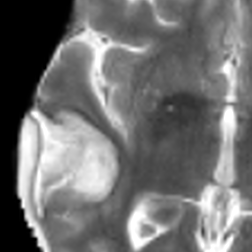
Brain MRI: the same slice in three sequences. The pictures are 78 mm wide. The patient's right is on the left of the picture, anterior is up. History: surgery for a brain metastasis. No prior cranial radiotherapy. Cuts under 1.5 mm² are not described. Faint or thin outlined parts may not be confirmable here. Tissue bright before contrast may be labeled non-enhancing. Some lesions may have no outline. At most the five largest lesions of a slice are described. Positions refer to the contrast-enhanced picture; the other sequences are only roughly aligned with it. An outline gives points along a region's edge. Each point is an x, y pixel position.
T2-weighted image.
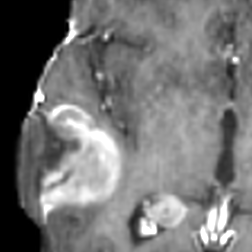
Contrast-enhanced T1-weighted image.
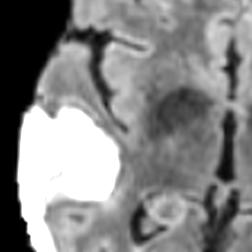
FLAIR image.
Postoperative cavity in the right cerebral hemisphere, 37 × 30 mm. T2/FLAIR-bright signal of 14 × 7 mm, edema or treatment change, borders it. Position: outline 60,103 82,105 114,135 123,172 111,199 38,216 33,180 44,140 37,121. An enhancing metastasis in the right cerebral hemisphere measures 16 × 11 mm. In the picture: outline 166,193 178,195 188,204 186,221 179,226 158,227 156,231 144,231 146,204.